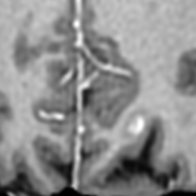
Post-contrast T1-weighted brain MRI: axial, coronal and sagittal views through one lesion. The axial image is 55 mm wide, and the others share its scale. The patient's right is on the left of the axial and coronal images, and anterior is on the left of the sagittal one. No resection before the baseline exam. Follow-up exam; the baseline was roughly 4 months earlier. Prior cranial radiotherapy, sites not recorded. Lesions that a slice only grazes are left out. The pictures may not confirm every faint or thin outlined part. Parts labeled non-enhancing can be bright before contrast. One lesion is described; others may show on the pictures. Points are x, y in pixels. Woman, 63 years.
Axial: 6 × 5 mm, (137, 127).
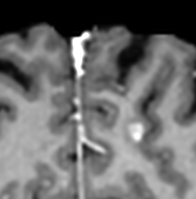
Coronal: 6 × 6 mm, (136, 131).
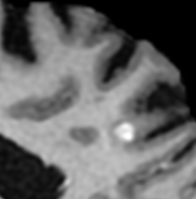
Sagittal: 6 × 6 mm, (125, 132).
- The images show an enhancing lesion in the left parietal lobe.
- Overall size: 6 × 5 mm axially, 6 mm craniocaudally; volume 0.08 mL.